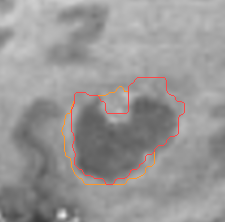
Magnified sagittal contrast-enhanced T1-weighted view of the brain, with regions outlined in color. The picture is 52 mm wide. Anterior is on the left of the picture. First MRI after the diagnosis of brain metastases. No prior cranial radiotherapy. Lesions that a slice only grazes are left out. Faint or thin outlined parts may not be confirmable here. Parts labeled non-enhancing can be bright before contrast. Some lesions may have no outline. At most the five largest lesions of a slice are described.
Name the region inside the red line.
The non-enhancing core, 29 × 24 mm.
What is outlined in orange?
There is a lesion in the right cerebral hemisphere, measuring 30 × 25 mm.